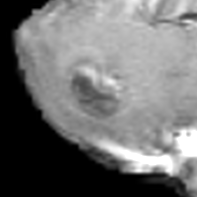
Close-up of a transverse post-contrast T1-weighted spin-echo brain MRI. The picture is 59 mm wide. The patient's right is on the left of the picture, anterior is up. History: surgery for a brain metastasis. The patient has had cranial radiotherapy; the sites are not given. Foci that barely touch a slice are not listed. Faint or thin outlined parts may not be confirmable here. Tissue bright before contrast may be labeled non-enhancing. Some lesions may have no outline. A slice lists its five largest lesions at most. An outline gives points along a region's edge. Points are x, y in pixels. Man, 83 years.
- There is a surgical cavity in the right cerebellar hemisphere, 24 × 16 mm on this slice. Position: outline (77, 51) (94, 53) (100, 57) (98, 62) (104, 74) (100, 75) (100, 72) (92, 67) (88, 70) (88, 73) (95, 77) (97, 85) (111, 86) (122, 94) (119, 98) (128, 103) (122, 114) (95, 119) (87, 116) (75, 103) (65, 99) (62, 91) (62, 62) (69, 58) (66, 54) (74, 55).
- Enhancing tissue at the cavity margin, 22 × 12 mm in two parts, lies in the right cerebellar hemisphere. It barely stands out from the surrounding brain here. In the picture: parts at outline (70, 44) (86, 44) (88, 46) (94, 46) (104, 55) (104, 67) (101, 67) (97, 62) (99, 58) (98, 56) (92, 53) (82, 53) (80, 51) (56, 67) (55, 62) (60, 58) (63, 46) and outline (89, 67) (100, 70) (102, 75) (107, 74) (111, 69) (123, 70) (114, 78) (118, 83) (123, 84) (123, 92) (117, 93) (103, 84) (96, 86) (95, 79) (88, 75).